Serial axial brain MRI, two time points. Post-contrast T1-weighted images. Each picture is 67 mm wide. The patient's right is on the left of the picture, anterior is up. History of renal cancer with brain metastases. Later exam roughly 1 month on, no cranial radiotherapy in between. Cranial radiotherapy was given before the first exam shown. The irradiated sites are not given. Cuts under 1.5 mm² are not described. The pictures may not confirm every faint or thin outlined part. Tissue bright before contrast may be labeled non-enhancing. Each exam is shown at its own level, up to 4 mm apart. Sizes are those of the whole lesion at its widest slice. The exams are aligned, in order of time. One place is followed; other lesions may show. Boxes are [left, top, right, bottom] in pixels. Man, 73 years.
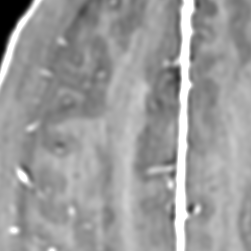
First exam: 3 mm, 0.01 mL, box [143, 83, 153, 93].
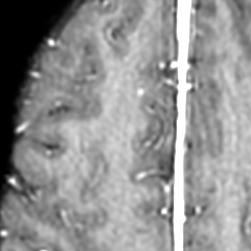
Second exam: 2 mm, 0.008 mL, box [138, 88, 145, 96].
A lesion in the right frontal lobe is followed. On the second exam, it measures 2 mm against 3 mm before (volume 0.01 to 0.008 mL).